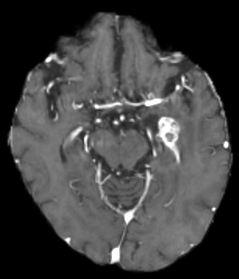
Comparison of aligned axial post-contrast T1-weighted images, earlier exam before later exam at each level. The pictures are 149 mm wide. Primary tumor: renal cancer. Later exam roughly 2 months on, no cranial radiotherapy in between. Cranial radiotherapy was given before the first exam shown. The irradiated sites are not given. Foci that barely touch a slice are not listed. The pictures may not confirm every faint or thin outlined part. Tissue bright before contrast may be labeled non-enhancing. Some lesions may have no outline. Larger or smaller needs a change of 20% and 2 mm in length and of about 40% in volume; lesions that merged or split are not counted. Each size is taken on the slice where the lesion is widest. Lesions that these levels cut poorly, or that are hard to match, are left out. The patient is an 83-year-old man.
Level 1, earlier: lesion in the left cerebral hemisphere, 20 mm.
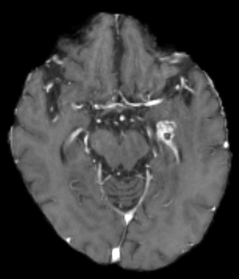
Level 1, later: the lesion in the left cerebral hemisphere measures 17 mm against 20 mm before (volume 1.9 to 1.1 mL).
Outlined metastases on the whole exam: one earlier, one now. Their volume is 1.1 mL, previously 1.9 mL.